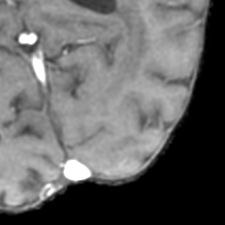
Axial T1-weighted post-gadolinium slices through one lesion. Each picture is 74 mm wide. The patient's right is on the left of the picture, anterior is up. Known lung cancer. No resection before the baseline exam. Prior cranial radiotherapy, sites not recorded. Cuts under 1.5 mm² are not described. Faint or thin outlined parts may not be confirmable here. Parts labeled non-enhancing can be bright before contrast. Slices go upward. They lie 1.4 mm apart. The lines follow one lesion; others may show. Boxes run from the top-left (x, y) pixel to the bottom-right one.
Slice 1: the lesion has no outline here.
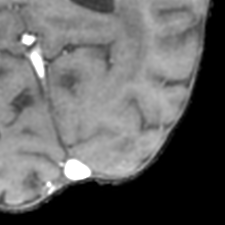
Slice 2: the lesion has no outline here.
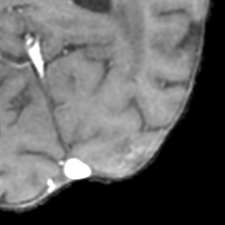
Slice 3: 6 × 4 mm in three parts, faint, parts at box (128, 154) to (134, 158) and box (131, 146) to (135, 150) and box (138, 147) to (143, 152).
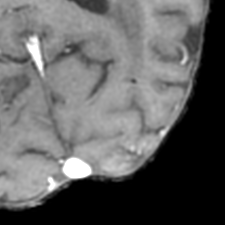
Slice 4: 5 mm, faint, box (131, 144) to (141, 156).
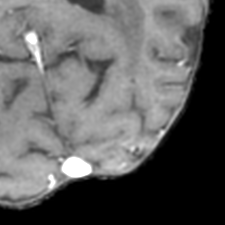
Slice 5: 11 × 6 mm in four parts, largest parts at box (118, 163) to (126, 169) and box (121, 141) to (128, 146) and box (139, 144) to (143, 149).
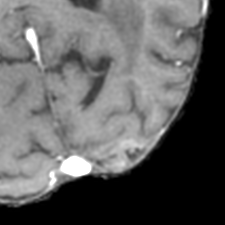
Slice 6: 10 × 5 mm in two parts, parts at box (117, 160) to (125, 167) and box (120, 140) to (136, 148).
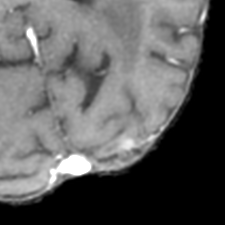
Slice 7: 6 × 5 mm, box (120, 137) to (135, 150).
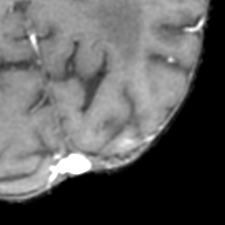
Slice 8: 5 × 4 mm, box (120, 137) to (135, 148).
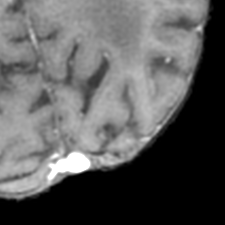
Slice 9: 2 mm, box (124, 139) to (131, 144).
Findings: There is an enhancing lesion in the left occipital lobe. Overall size: 11 × 6 mm axially, 10 mm craniocaudally; volume 0.11 mL.